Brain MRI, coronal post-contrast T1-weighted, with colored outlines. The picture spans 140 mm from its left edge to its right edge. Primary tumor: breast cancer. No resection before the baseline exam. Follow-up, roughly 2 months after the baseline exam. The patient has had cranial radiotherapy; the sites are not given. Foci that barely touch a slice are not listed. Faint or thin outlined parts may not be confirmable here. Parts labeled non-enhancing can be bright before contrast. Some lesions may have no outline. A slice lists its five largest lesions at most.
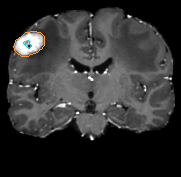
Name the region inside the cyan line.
The non-enhancing core, 6 × 5 mm.
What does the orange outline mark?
An enhancing mass, 25 × 17 mm, lies in the right frontoparietal region. It is partly non-enhancing.